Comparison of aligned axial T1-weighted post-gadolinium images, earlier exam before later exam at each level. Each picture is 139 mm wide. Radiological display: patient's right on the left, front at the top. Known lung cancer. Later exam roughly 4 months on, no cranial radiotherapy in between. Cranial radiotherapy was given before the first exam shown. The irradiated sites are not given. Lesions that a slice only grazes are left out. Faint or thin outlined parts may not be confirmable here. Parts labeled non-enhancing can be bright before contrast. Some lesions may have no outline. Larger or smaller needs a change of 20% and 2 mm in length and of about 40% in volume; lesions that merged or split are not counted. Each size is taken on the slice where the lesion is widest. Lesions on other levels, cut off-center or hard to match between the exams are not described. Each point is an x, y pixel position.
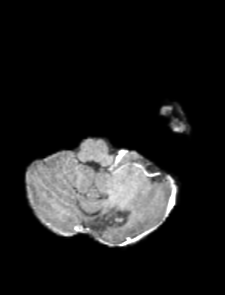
Level 1, earlier: enhancing tissue at the cavity margin in the left cerebellar hemisphere, 5 mm, (117, 219).
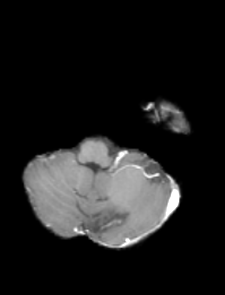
Level 1, later: the enhancement along the surgical cavity in the left cerebellar hemisphere has a volume of 0.09 mL, previously 0.04 mL, parts at (103, 227) and (115, 220).
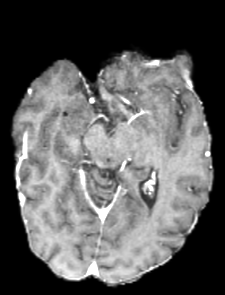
Level 2, earlier: no lesion outlined.
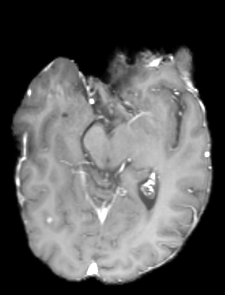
Level 2, later: the lesion in the right temporo-occipital region was not there before and measures 5 mm, (49, 219).
- Among the lesions described: one new.